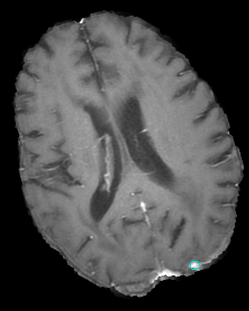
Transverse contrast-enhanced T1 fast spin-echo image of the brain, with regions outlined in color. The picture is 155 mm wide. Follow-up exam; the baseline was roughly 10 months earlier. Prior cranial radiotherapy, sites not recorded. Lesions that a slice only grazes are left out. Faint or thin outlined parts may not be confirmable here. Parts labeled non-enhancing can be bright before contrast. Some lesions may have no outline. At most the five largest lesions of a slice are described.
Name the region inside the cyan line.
There is a metastasis in the left occipital lobe, measuring 6 × 5 mm.